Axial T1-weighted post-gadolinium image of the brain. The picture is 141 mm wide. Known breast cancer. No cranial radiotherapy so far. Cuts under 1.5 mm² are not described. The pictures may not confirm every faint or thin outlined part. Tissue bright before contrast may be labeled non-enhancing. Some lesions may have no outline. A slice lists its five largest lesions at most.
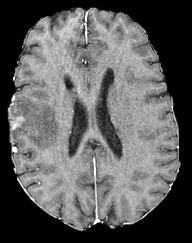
There is a surgical cavity in the right frontoparietal region, 16 × 10 mm on this slice. Enhancing tissue at the cavity margin, 2 mm, lies in the right frontoparietal region.